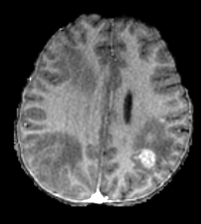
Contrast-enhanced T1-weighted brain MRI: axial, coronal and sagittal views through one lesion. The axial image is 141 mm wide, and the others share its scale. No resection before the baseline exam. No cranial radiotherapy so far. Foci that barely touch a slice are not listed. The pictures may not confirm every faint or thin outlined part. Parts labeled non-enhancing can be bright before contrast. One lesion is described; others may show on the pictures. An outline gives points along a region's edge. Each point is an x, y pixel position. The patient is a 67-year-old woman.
Axial: 15 × 13 mm, outline 144,149 152,150 157,155 155,166 150,170 141,164 141,162 138,158 138,154.
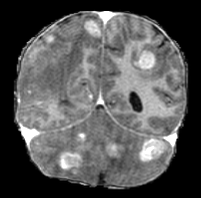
Coronal: 14 × 13 mm, outline 143,51 153,52 155,57 157,58 157,62 154,67 150,70 141,69 138,63 140,55.
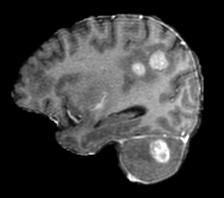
Sagittal: 15 × 14 mm, outline 154,51 163,51 166,54 167,59 170,64 166,69 155,70 150,67 149,59.
{"lesion": "metastatic lesion in the left parietal lobe", "size": "15 × 13 mm axial, 14 mm high, 1.2 mL"}